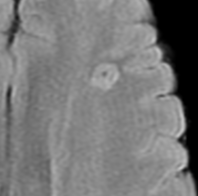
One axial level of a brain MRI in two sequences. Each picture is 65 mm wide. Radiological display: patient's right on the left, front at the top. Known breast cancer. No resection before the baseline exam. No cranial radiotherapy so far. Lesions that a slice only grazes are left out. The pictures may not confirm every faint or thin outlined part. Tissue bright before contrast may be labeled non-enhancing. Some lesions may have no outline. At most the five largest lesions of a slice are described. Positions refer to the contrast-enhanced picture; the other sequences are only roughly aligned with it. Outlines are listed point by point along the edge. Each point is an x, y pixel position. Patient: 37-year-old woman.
T2 FLAIR image.
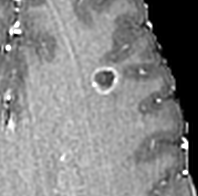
T1-weighted post-gadolinium image.
A metastasis in the left frontal lobe measures 11 × 10 mm. A rim of enhancement surrounds a non-enhancing core. Position: outline 102,63 111,63 118,70 118,86 109,95 98,95 90,84 91,72.